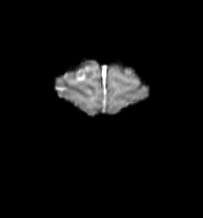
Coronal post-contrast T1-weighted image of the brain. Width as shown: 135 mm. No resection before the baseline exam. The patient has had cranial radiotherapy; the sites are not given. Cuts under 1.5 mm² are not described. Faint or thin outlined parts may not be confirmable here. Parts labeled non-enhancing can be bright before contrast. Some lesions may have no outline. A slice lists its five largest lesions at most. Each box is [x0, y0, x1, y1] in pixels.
There is a metastasis in the right frontal lobe, measuring 12 × 8 mm. In the picture: box [76, 67, 89, 81].